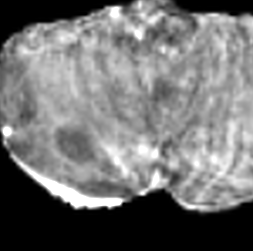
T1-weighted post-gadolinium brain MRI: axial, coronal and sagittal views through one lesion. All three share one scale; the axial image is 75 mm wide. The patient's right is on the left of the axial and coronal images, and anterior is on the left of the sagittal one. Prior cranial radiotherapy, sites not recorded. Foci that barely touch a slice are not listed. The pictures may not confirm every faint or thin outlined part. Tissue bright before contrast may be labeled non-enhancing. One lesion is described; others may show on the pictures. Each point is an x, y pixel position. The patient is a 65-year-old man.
Axial: 31 mm long and up to 5 mm thick, (117, 155).
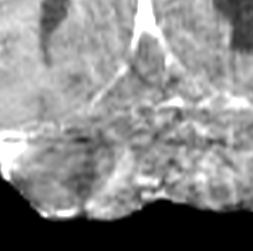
Coronal: 26 × 19 mm in four parts, largest parts at (65, 169) and (73, 208) and (115, 183).
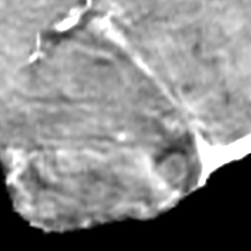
Sagittal: 27 × 15 mm in three parts, parts at (121, 136) and (143, 155) and (175, 155).
There is enhancing tissue at the cavity margin in the right cerebellar hemisphere. It extends over 31 mm in the axial plane and 24 mm in height; volume 1.9 mL.